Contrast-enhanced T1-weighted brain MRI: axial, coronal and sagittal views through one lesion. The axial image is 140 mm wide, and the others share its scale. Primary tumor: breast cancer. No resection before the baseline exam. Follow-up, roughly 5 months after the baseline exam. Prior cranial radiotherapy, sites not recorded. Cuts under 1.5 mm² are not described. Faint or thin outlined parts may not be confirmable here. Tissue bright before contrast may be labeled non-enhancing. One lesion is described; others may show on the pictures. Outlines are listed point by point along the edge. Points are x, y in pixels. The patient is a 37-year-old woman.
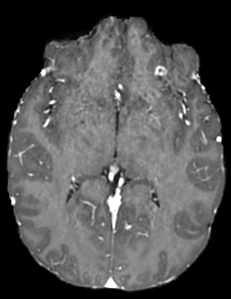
Axial: 10 × 8 mm, outline (157, 64) (169, 69) (165, 78) (152, 75).
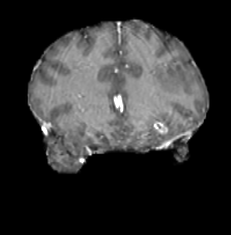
Coronal: 12 × 8 mm, outline (155, 119) (169, 127) (166, 137) (152, 128).
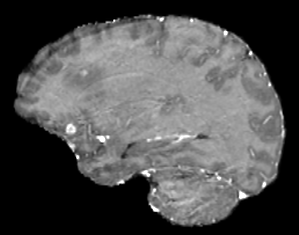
Sagittal: 9 × 8 mm, outline (69, 123) (74, 123) (78, 129) (72, 136) (64, 134) (66, 124).
The images show an enhancing lesion in the left frontal lobe. Overall size: 10 × 8 mm axially, 9 mm craniocaudally; volume 0.29 mL.